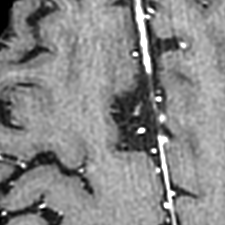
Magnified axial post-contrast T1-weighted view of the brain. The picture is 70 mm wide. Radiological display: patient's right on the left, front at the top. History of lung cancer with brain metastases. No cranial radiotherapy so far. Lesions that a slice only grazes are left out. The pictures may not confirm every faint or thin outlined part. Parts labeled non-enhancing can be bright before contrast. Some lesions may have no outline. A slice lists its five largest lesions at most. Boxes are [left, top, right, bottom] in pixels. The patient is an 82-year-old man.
A metastasis, 3 mm, lies in the right frontal lobe. In the picture: box [88, 165, 96, 172].